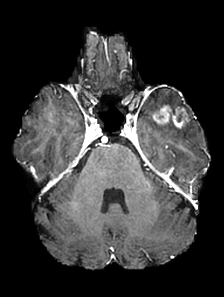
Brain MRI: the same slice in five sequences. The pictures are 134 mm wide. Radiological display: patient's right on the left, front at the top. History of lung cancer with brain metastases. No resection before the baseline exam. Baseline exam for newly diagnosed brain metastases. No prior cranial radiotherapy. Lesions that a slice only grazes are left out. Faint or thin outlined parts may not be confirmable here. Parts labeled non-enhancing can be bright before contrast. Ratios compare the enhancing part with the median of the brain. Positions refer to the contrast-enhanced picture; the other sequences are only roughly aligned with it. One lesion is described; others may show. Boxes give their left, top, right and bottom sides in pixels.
Post-contrast T1-weighted image.
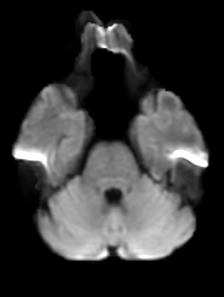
Diffusion-weighted image.
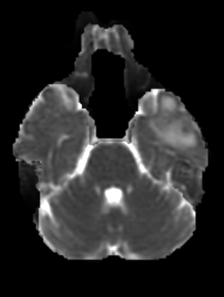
ADC map.
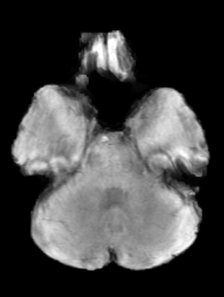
Susceptibility-weighted image.
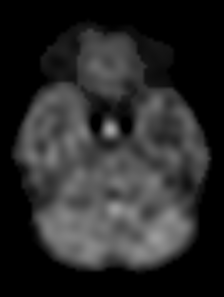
Arterial spin labeling perfusion image.
- An enhancing lesion in the left temporal lobe measures 23 × 14 mm. A small part of it does not enhance. Position: box left=152, top=105, right=190, bottom=129.
- The ADC of the enhancing part is about 1.2 times that of brain.
- There is no marked susceptibility signal loss in it.
- The ASL signal of the enhancing part is about 0.7 times that of brain.